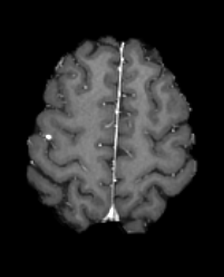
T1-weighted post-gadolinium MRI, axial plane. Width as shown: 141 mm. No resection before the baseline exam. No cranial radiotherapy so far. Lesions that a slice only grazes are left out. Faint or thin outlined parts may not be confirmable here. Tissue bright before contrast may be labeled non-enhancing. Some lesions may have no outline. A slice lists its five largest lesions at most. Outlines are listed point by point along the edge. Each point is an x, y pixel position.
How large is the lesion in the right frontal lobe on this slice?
About 5 × 4 mm.
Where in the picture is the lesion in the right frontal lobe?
Outline 45,134 51,134 52,139 45,138.